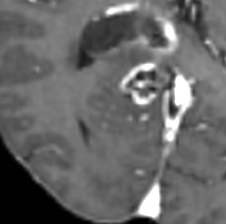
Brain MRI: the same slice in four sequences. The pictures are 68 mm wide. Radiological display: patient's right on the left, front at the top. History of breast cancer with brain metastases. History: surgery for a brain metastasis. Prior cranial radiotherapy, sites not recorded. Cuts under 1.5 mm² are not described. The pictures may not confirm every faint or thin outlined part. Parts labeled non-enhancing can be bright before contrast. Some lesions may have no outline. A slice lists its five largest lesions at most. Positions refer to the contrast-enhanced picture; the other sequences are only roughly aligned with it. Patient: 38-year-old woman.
T1-weighted post-gadolinium image.
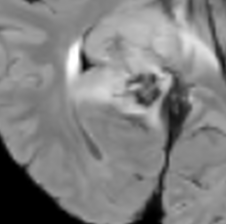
FLAIR image.
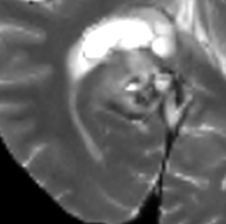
T2-weighted image.
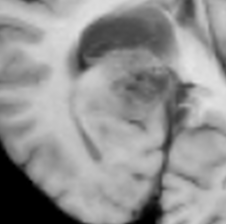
Pre-contrast T1-weighted image.
A resection cavity of 21 × 12 mm lies in the right cerebral hemisphere. T2/FLAIR-bright signal of 36 × 22 mm, edema or treatment change, borders it. There is a surgical cavity in the right cerebral hemisphere, 6 × 4 mm on this slice. Enhancement along the surgical cavity in the right cerebral hemisphere measures 32 × 21 mm. It lies within the bright signal around the cavity.